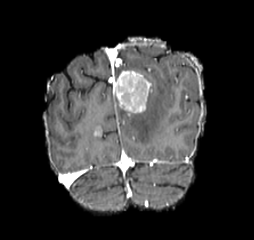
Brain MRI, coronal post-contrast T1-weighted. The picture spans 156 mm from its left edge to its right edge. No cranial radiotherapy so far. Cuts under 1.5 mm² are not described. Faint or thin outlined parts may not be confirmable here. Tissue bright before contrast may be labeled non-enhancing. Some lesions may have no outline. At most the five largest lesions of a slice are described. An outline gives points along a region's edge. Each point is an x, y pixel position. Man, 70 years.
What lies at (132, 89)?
There is an enhancing metastasis in the left parieto-occipital region, measuring 29 × 24 mm.
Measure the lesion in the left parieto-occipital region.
About 29 × 24 mm.